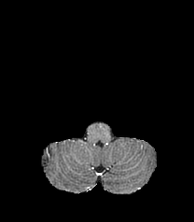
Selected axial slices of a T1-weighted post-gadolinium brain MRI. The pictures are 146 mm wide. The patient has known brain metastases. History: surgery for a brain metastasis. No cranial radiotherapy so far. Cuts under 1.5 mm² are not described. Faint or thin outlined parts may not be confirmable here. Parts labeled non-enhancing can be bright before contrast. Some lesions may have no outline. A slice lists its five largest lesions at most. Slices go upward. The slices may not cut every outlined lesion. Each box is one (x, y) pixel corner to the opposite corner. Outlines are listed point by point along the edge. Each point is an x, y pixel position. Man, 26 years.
Slice 1: No metastasis is outlined at this level.
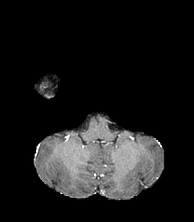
Slice 2: Enhancing nodule in the cerebellum near the midline, 4 mm, box (100, 190) to (105, 194).
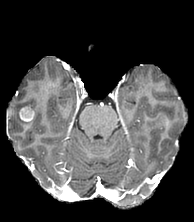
Slice 3: Metastasis in the right temporal lobe, 13 × 12 mm, outline 25,106 31,107 36,113 33,120 29,122 20,120 19,116 19,111.
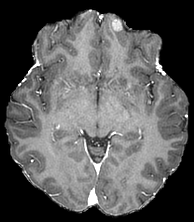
Slice 4: Enhancing nodule in the left frontal lobe, 10 × 10 mm, outline 113,20 121,20 123,27 121,31 117,32 113,30 111,24.
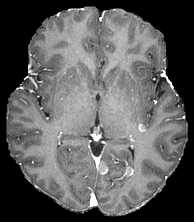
Slice 5: Enhancing nodule in the left parieto-occipital region, 11 × 8 mm, outline 101,161 104,161 108,166 108,172 106,175 101,175 99,173 99,164; enhancing metastasis in the left parieto-occipital region, 9 × 7 mm, outline 128,165 134,169 134,175 129,177 125,174; enhancing metastasis in the left cerebral hemisphere, 8 × 6 mm, outline 139,123 143,123 146,128 146,131 144,133 138,131 138,124.
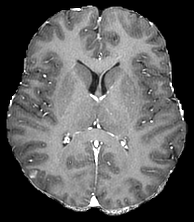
Slice 6: Metastasis in the right cerebral hemisphere, 7 × 5 mm, outline 35,171 37,171 36,178 30,178 29,175 34,173.
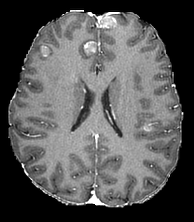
Slice 7: Enhancing metastasis in the right frontal lobe, 10 × 7 mm, outline 41,46 48,46 50,50 50,54 48,57 42,56; enhancing metastasis in the right frontal lobe, 13 × 10 mm, outline 87,41 95,41 97,44 97,51 89,57 87,57 87,55 84,51 84,45; metastatic lesion in the left frontal lobe, 12 × 11 mm, outline 106,15 115,17 117,20 117,26 111,29 104,29 102,27 102,19; enhancing nodule in the left frontoparietal region, 8 × 8 mm, outline 145,123 151,123 151,126 153,128 151,132 145,132 143,130.
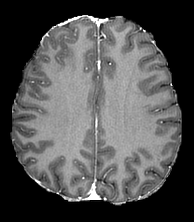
Slice 8: No lesion marked on this slice.
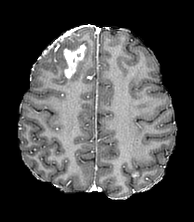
Slice 9: Enhancing tissue at the cavity margin in the right frontal lobe, 28 × 17 mm, outline 81,45 82,48 83,45 87,47 85,51 85,57 81,61 80,58 83,56 79,51 76,55 77,57 79,58 79,63 77,66 76,72 72,78 67,78 64,72 67,71 66,69 67,68 67,64 65,58 63,56 63,49 68,48 70,50 76,50 78,49 78,50; enhancing nodule in the left parietal lobe, 6 × 3 mm, outline 135,173 138,173 139,176 132,177 132,174; surgical cavity in the right frontal lobe, 8 × 5 mm; outline 80,51 81,54 83,57 80,59 80,61 78,60 79,59 77,58 76,55.
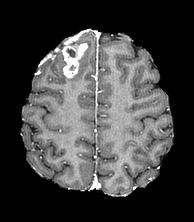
Slice 10: Enhancement along the surgical cavity in the right frontal lobe, 30 mm long and up to 7 mm thick, outline 81,43 88,44 88,49 80,58 78,74 73,78 67,78 63,74 63,69 65,68 64,67 66,65 66,63 63,60 62,50 65,46 77,47, except outline 67,49 71,49 75,51 78,54 78,59 75,58 73,58 72,59 68,58 69,55 67,54 66,51 and outline 75,62 76,68 72,73 69,72 69,67; surgical cavity in the right frontal lobe, 12 × 7 mm; parts at outline 73,62 76,62 76,69 73,73 66,74 64,68 68,72 and outline 67,49 74,50 78,54 79,60 75,58 68,58 69,55 66,52.
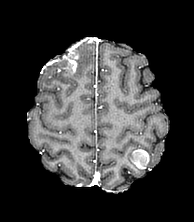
Slice 11: Enhancement along the surgical cavity in the right frontal lobe, 20 × 12 mm, outline 69,48 75,48 74,50 75,52 77,54 80,54 80,58 76,61 78,62 78,67 74,75 71,74 72,70 67,63 69,62 66,61 64,57 69,52 68,50; enhancing metastasis in the left parietal lobe, 17 × 15 mm, outline 135,149 144,149 150,155 150,162 145,170 138,169 132,164 132,152.
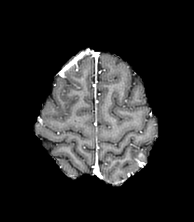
Slice 12: Enhancing lesion in the left parietal lobe, 9 × 8 mm, outline 140,151 148,156 144,164 138,162 135,158.
The exam shows 13 outlined metastases, 5.8 mL in all. The largest by volume, 17 × 15 mm, is in the left parietal lobe. Supratentorial: 12; infratentorial: one. Surgical cavity in the right frontal lobe, 22 × 11 mm, with 2.6 mL of enhancing tissue at its margin. Surgical cavity in the right frontal lobe, 4 mm, with no outlined tumor touching it.